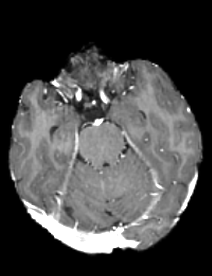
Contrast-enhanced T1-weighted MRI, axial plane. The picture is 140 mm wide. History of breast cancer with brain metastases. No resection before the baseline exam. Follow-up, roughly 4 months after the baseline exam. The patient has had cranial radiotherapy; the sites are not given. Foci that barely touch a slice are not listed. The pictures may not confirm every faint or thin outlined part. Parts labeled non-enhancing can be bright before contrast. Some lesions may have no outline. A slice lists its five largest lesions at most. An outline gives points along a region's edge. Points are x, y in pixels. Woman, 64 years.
{"cavity": "near the tentorium on the right, 9 × 5 mm; outline 64,205 71,207 72,209 71,217 65,213 63,207"}